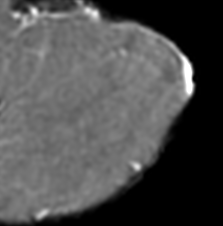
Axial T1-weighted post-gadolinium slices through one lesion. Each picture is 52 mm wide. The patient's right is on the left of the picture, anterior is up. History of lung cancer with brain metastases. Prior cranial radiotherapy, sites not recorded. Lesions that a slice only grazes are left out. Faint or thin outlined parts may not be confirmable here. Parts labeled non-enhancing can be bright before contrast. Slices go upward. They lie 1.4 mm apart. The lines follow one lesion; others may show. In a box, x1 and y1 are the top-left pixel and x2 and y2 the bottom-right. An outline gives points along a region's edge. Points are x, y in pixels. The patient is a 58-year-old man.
Slice 1: the lesion has no outline here.
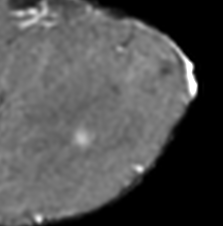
Slice 2: 5 × 5 mm, outline 79,124 93,132 89,146 77,147 70,142.
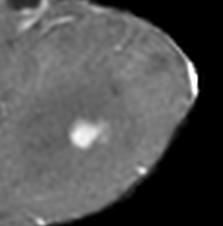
Slice 3: 10 × 8 mm, outline 79,118 103,118 111,137 78,153 67,142 67,130.
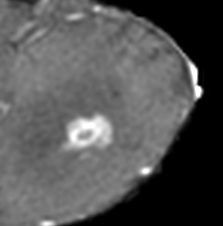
Slice 4: 13 × 9 mm, outline 95,113 113,120 110,145 86,153 67,151 62,139 68,134 69,122.
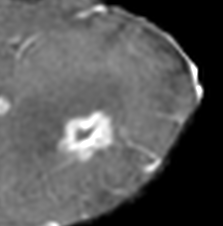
Slice 5: 14 × 10 mm, outline 95,110 113,120 117,130 113,145 92,158 74,159 59,148 62,127.
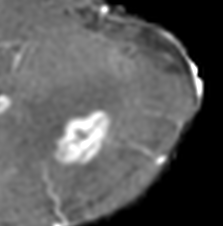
Slice 6: 16 × 11 mm, outline 94,110 103,110 111,118 110,137 104,149 89,164 61,166 56,160 56,139 62,134 62,127.
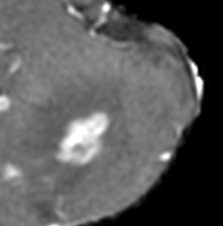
Slice 7: 16 × 10 mm, outline 94,110 107,111 111,121 104,149 89,164 61,163 56,155 62,133 74,120 86,119.
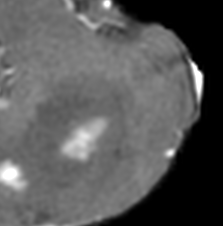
Slice 8: 15 × 8 mm, outline 97,116 110,117 98,151 83,164 64,160 59,154 59,145 71,127.
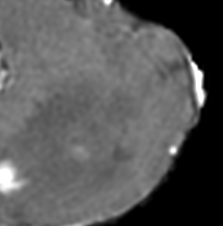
Slice 9: 5 mm, faint, box x1=71 y1=146 x2=89 y2=162.
- There is an enhancing lesion in the left cerebellar hemisphere.
- Overall size: 16 × 11 mm axially, 10 mm craniocaudally; volume 0.78 mL.
- About 5% of the lesion does not enhance.